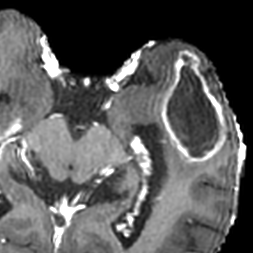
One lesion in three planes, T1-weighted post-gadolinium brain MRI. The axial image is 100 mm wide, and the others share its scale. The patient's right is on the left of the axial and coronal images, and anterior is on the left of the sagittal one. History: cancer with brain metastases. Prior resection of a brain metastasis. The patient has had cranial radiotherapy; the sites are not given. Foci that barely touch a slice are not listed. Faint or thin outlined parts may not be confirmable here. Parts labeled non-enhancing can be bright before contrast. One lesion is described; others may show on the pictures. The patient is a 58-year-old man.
Axial: 46 × 25 mm.
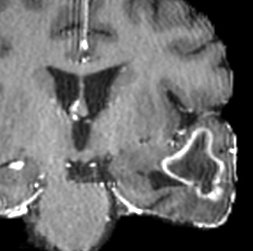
Coronal: 31 × 24 mm.
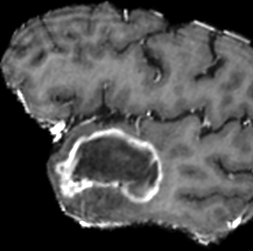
Sagittal: 43 × 31 mm.
- The images show enhancing tissue at the cavity margin in the left temporal lobe.
- It extends over 46 mm in the axial plane and 32 mm in height; volume 12 mL.
- The non-enhancing core makes up 42% of its volume.